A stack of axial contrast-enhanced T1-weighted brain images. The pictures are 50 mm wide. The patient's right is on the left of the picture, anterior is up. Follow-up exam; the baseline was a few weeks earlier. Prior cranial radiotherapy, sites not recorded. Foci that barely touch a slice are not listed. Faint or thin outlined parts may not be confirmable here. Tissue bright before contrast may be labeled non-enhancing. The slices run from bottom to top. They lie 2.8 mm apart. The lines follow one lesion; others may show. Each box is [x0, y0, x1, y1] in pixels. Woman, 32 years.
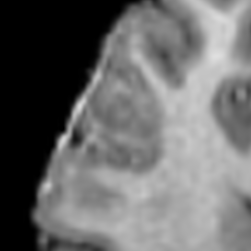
Slice 1: the lesion has no outline here.
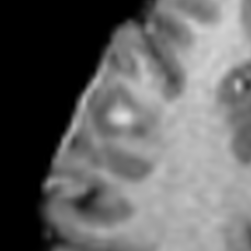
Slice 2: 6 × 6 mm, box [107, 100, 138, 128].
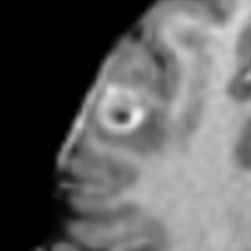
Slice 3: 12 × 10 mm, with a non-enhancing core, box [96, 82, 145, 135].
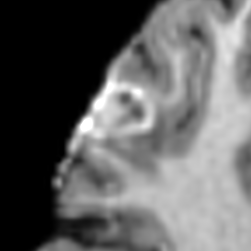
Slice 4: 15 × 13 mm, with a non-enhancing core, box [86, 79, 156, 138].
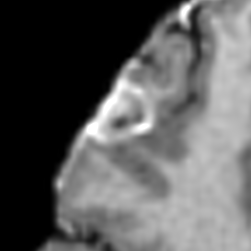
Slice 5: 14 × 12 mm, with a non-enhancing core, box [93, 82, 156, 142].
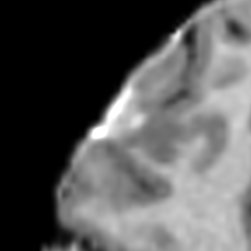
Slice 6: 10 × 7 mm, box [106, 95, 145, 138].
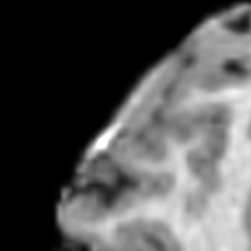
Slice 7: the lesion has no outline here.
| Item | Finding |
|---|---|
| Lesion | enhancing lesion in the right frontal lobe |
| Size | 15 × 13 mm axial, 13 mm high, 1.0 mL |
| Non-enhancing core | 18% |